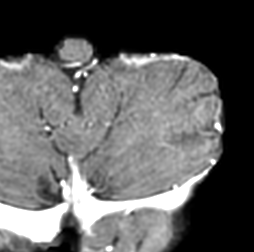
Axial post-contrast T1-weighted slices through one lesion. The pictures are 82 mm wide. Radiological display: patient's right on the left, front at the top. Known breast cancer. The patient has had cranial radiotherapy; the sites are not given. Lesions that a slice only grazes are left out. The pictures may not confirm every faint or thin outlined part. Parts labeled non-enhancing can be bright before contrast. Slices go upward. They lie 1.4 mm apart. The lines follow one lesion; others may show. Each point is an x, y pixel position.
Slice 1: the lesion has no outline here.
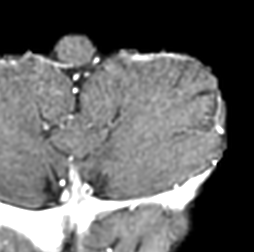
Slice 2: 5 mm in two parts, faint, parts at (106, 170) and (105, 161).
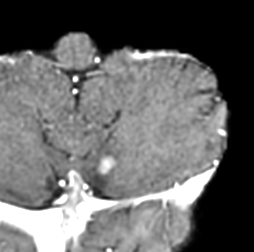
Slice 3: 7 × 6 mm, (107, 164).
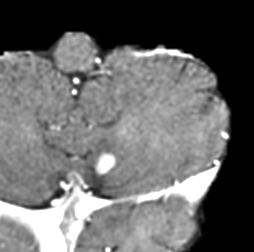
Slice 4: 9 × 7 mm, (104, 164).
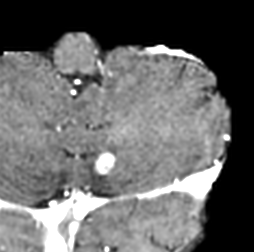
Slice 5: 9 × 8 mm, (104, 164).
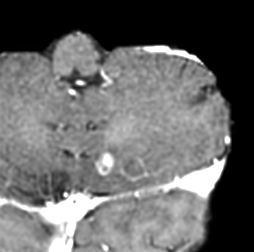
Slice 6: 8 × 7 mm, (104, 164).
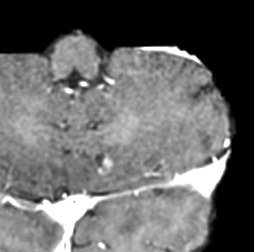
Slice 7: 8 × 6 mm, with a non-enhancing core, (103, 163).
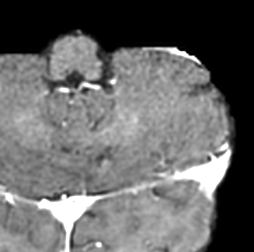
Slice 8: 9 × 6 mm, with a non-enhancing core, (103, 166).
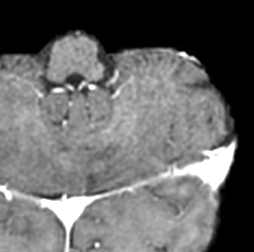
Slice 9: the lesion has no outline here.
{"lesion": "enhancing metastasis in the left medial cerebellum", "size": "9 × 8 mm axial, 10 mm high, 0.31 mL", "non-enhancing core": "9%"}